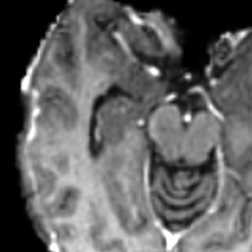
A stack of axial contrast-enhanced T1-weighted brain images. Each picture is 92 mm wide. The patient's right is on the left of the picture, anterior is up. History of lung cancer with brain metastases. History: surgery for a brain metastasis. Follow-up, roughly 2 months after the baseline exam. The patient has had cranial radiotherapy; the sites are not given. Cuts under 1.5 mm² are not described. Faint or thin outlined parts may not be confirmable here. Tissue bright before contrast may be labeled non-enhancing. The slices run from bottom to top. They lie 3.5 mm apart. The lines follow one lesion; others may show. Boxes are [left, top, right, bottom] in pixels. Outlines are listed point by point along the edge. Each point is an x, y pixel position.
Slice 1: the lesion has no outline here.
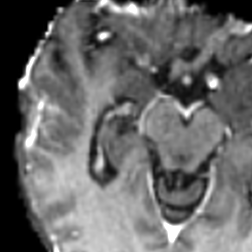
Slice 2: 5 mm, box [47, 103, 59, 111].
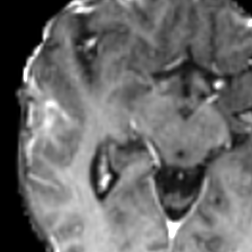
Slice 3: 12 mm long and up to 4 mm thick, outline 48,97 52,97 55,101 63,104 65,113 71,116 70,122 67,122 57,110 45,109 43,107.
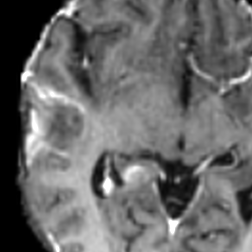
Slice 4: 22 mm long and up to 5 mm thick, outline 33,82 41,85 47,84 53,89 75,97 80,103 84,104 84,113 55,97 38,101 38,94 32,89.
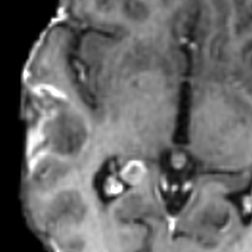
Slice 5: 15 mm long and up to 4 mm thick, box [32, 84, 70, 101].
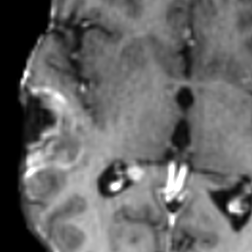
Slice 6: 17 mm long and up to 4 mm thick, outline 33,86 53,86 56,90 63,92 71,105 71,113 67,114 62,102 54,101 50,96 32,95 29,90.
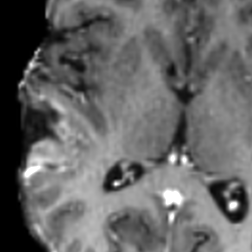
Slice 7: 8 × 4 mm, box [46, 101, 67, 115].
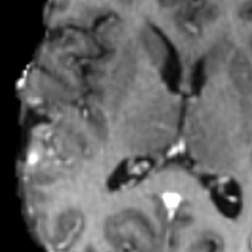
Slice 8: the lesion has no outline here.
- There is enhancement along the surgical cavity in the right frontotemporal region.
- It extends over 22 mm in the axial plane and 19 mm in height; volume 0.75 mL.